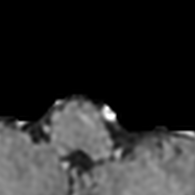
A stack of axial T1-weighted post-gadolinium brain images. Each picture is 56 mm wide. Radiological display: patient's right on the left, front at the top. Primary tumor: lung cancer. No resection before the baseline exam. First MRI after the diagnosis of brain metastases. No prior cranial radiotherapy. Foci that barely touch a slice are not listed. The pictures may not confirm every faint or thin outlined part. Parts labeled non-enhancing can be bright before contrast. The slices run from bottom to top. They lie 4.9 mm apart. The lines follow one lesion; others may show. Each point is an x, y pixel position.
Slice 1: the lesion has no outline here.
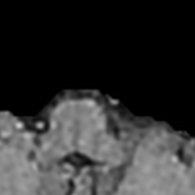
Slice 2: 5 mm in two parts, faint, parts at (94, 116) and (101, 125).
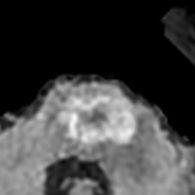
Slice 3: 23 × 18 mm, with a non-enhancing core, (90, 119).
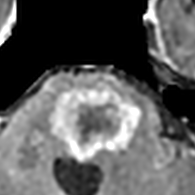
Slice 4: 27 × 22 mm, with a non-enhancing core, (88, 121).
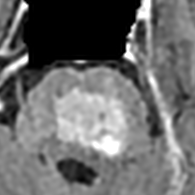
Slice 5: 25 × 20 mm, (99, 123).
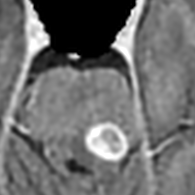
Slice 6: 16 × 12 mm in two parts, with a non-enhancing core, parts at (106, 140) and (95, 116).
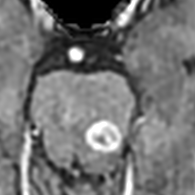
Slice 7: 12 × 11 mm, with a non-enhancing core, (104, 136).
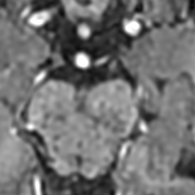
Slice 8: the lesion has no outline here.
There is an enhancing metastasis in the brainstem. It measures 27 × 22 mm in the axial plane and 29 mm in total height, with a volume of 6.4 mL. The non-enhancing core makes up 16% of its volume.